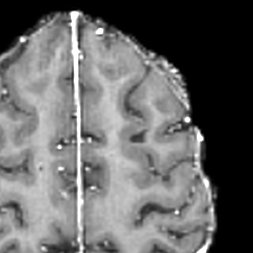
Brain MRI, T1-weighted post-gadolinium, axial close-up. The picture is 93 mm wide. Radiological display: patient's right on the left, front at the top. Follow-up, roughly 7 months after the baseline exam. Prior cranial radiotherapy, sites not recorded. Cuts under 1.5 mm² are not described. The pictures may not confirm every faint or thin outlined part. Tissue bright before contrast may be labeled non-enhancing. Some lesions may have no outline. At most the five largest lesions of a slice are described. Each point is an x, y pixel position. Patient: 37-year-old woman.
There is a surgical cavity in the left frontal lobe, 6 × 5 mm on this slice. Position: (139, 136). There is a faint lesion in the right frontal lobe, measuring 2 mm. Position: (37, 165).